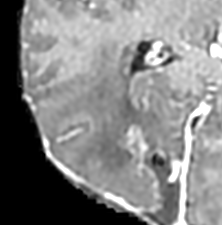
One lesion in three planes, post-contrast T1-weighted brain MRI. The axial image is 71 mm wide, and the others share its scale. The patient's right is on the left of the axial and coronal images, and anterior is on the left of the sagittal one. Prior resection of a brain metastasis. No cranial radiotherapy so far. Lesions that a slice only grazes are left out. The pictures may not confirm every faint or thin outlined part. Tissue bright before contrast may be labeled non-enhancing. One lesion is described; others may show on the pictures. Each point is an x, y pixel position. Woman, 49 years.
Axial: 10 × 9 mm, (136, 136).
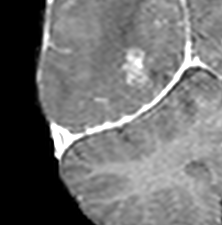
Coronal: 14 × 9 mm in two parts, parts at (126, 69) and (140, 54).
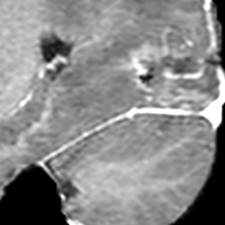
Sagittal: 14 × 10 mm, (136, 55).
{"lesion": "enhancement along the surgical cavity in the right parieto-occipital region", "size": "10 mm in the axial plane and 14 mm in height, 0.30 mL"}